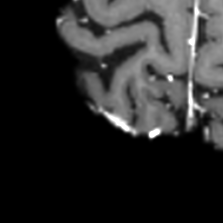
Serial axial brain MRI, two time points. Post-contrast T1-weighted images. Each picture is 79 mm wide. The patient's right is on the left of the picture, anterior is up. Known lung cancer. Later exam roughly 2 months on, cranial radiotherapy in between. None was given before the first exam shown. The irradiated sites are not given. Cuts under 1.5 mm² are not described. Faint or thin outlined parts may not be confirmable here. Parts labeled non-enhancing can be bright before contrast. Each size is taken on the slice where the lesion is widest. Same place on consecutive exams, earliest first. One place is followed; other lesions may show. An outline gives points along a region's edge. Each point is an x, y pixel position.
First exam: 21 mm across, 0.23 mL, outline 91,104 100,104 109,111 114,112 123,123 134,126 136,129 135,133 125,132 120,126 115,125 112,120 105,118 100,112 95,112 90,107.
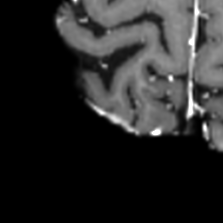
Second exam: 23 mm across, 0.15 mL, outline 87,99 93,104 96,104 103,108 105,111 107,112 114,112 117,117 127,120 131,125 135,127 137,132 139,132 129,132 126,128 123,127 120,124 115,124 112,120 108,118 105,118 102,114 97,112 94,108 91,108 86,103.
- Target: a sheet-like enhancing lesion over the right parietal region.
- On the second exam, it measures 23 mm, previously 21 mm (volume 0.23 to 0.15 mL).